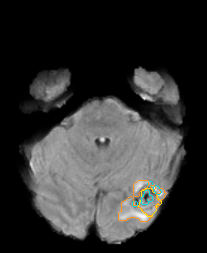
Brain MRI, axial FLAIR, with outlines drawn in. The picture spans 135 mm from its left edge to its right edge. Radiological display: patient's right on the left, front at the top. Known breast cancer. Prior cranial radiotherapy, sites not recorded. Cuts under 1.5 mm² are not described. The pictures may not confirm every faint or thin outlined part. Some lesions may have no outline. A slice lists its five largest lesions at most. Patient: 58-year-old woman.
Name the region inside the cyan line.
The part labeled non-enhancing, 10 × 7 mm.
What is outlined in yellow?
Near the tentorium on the left there is a metastasis, 22 × 18 mm in three parts.
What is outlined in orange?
Edema, covering 2.5 cm² of this slice.